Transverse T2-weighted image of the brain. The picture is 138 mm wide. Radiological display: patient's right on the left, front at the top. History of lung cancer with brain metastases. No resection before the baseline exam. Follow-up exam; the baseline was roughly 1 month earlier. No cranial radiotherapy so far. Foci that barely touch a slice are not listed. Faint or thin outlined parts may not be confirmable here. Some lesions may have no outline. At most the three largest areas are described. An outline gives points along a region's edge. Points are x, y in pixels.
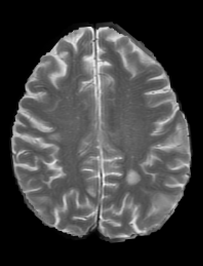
Findings: Edema of 10 × 8 mm is seen at this level, with no outlined lesion in it. Extent of the bright signal: outline (51, 132) (59, 132) (61, 134) (61, 141) (58, 143) (49, 140) (48, 135). A lesion of 4 mm in the right parietal lobe has surrounding bright signal, in keeping with edema, over 9 × 6 mm. Extent of the bright signal: outline (91, 187) (95, 188) (97, 191) (96, 198) (92, 197) (94, 193) (93, 191) (91, 190) (89, 192) (89, 194) (86, 192) (87, 188) (90, 188). Bright signal of 8 × 4 mm, in keeping with edema, borders an 11 × 9 mm lesion in the left parietal lobe. Extent of the bright signal: outline (140, 173) (142, 180) (139, 184) (136, 184) (138, 179) (138, 174).
Impression: Perilesional edema.